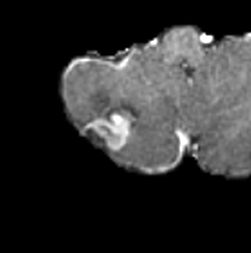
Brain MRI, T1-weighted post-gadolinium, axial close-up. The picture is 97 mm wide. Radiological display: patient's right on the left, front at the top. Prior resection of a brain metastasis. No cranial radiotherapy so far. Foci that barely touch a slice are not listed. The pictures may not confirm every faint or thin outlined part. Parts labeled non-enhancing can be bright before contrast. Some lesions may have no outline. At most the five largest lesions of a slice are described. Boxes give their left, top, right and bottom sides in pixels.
Postoperative cavity in the right cerebellar hemisphere, 16 × 5 mm. Position: box left=90, top=124, right=122, bottom=151. In the right cerebellar hemisphere there is enhancing tissue at the cavity margin, 15 × 14 mm. Position: box left=95, top=109, right=134, bottom=146.